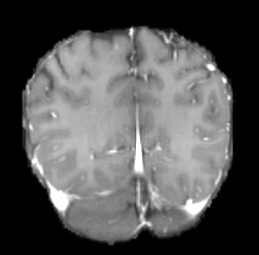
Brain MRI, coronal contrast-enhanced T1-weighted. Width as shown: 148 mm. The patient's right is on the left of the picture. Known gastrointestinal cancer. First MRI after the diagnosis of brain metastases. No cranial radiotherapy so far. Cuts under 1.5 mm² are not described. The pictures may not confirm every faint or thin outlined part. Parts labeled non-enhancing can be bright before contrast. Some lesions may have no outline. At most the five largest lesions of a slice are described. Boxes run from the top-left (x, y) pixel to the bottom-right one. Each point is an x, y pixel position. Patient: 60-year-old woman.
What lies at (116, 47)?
An enhancing metastasis, 6 × 4 mm, lies in the right cerebral hemisphere.
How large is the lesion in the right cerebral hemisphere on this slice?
About 6 × 4 mm.